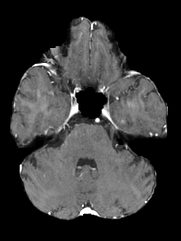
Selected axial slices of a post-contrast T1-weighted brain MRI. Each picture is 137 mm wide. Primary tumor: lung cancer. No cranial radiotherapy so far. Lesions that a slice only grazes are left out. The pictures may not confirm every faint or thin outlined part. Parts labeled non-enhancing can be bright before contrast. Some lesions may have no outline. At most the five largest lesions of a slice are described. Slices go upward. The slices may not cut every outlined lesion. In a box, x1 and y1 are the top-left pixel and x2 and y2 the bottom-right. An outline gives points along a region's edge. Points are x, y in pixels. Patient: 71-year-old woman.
Slice 1: No metastasis recorded here.
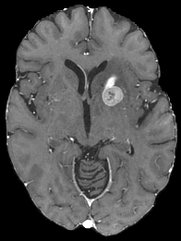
Slice 2: Enhancing metastasis in the left deep gray matter, 26 × 18 mm.
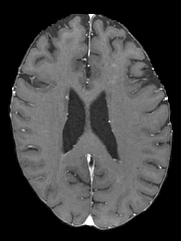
Slice 3: No metastasis is outlined at this level.
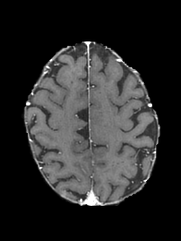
Slice 4: No metastasis recorded here.
A single metastasis is outlined in the left deep gray matter: 26 × 18 mm, 2.9 mL.